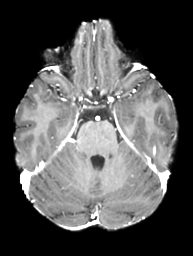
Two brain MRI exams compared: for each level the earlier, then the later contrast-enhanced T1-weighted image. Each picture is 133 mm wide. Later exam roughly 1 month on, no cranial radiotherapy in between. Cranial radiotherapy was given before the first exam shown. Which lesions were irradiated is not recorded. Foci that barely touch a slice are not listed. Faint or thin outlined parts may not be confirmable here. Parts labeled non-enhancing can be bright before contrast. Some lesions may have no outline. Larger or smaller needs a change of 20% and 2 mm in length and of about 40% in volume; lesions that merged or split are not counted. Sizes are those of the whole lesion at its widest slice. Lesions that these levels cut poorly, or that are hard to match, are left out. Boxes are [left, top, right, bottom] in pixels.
Level 1, earlier: lesion in the left cerebellar hemisphere, 4 mm, box [131, 175, 134, 177].
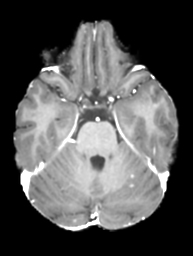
Level 1, later: the lesion in the left cerebellar hemisphere has a volume of 0.08 mL, previously 0.06 mL, parts at box [130, 175, 134, 178] and box [130, 184, 133, 187]; the lesion in the right cerebellar hemisphere is visible now (4 mm) and was not on the earlier exam, box [72, 219, 77, 223].
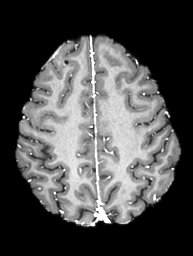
Level 2, earlier: no lesion outlined.
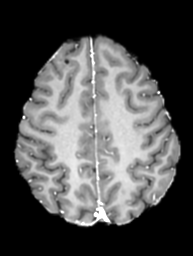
Level 2, later: the lesion in the right frontal lobe is visible now (2 mm) and was not on the earlier exam, box [57, 75, 59, 78].
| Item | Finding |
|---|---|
| Changes | two newly visible |